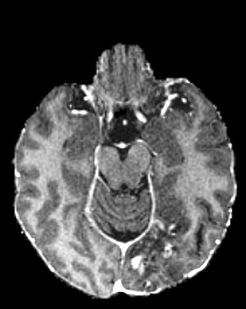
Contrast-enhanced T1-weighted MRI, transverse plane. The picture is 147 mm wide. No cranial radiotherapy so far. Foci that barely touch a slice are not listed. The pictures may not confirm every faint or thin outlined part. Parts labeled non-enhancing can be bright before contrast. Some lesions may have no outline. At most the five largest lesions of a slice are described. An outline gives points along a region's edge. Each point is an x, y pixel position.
- There is a surgical cavity near the tentorium on the left, 39 × 32 mm on this slice. Position: outline (156, 222) (175, 230) (173, 247) (179, 250) (176, 264) (181, 275) (175, 282) (148, 286) (133, 269) (130, 251) (141, 239) (155, 237).